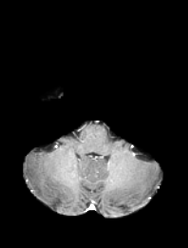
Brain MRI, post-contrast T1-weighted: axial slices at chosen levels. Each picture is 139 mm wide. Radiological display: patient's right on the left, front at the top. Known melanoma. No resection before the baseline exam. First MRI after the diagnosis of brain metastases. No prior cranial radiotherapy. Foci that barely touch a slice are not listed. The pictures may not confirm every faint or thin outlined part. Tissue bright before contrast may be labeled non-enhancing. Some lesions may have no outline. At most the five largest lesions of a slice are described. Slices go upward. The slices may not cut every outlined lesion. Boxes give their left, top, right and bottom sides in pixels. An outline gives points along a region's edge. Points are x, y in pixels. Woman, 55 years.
Slice 1: No metastasis is outlined at this level.
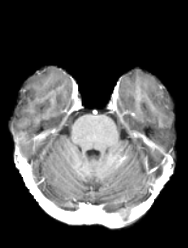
Slice 2: Faint lesion in the left temporal lobe, 4 mm, (166, 105).
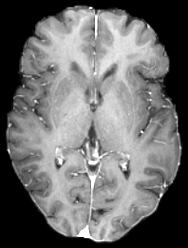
Slice 3: No metastasis is outlined at this level.
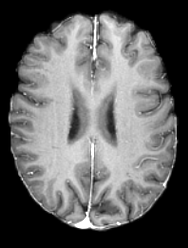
Slice 4: No metastasis recorded here.
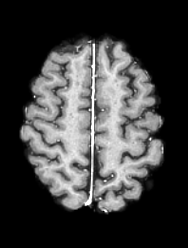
Slice 5: No metastasis recorded here.
A single metastasis is outlined in the left temporal lobe: 4 mm, 0.03 mL.